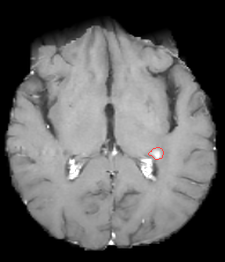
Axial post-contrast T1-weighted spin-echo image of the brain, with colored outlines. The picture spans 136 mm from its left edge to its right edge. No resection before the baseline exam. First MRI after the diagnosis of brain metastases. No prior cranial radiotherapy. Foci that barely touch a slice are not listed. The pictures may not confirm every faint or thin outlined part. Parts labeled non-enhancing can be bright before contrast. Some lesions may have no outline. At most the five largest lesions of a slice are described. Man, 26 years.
Red: tumor.
{"lesion 1": "enhancing lesion in the left cerebral hemisphere, 9 × 7 mm"}